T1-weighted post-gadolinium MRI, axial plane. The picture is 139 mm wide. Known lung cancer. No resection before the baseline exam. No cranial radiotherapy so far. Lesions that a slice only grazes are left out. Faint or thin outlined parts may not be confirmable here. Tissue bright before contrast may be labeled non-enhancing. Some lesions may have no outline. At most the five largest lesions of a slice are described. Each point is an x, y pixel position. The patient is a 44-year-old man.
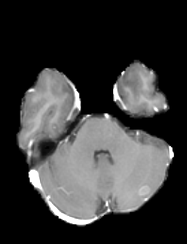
{"lesion 1": "poorly enhancing lesion in the left cerebellar hemisphere, 10 × 8 mm; (144, 190)"}